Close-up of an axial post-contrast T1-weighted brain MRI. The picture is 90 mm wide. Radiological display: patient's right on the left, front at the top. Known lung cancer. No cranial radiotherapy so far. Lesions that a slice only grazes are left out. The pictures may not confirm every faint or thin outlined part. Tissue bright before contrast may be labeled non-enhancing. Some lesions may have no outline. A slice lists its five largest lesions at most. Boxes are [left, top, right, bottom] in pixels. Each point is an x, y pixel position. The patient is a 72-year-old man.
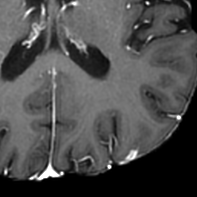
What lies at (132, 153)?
There is an enhancing lesion in the left parieto-occipital region, measuring 7 × 5 mm.
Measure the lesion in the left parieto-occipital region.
About 7 × 5 mm.
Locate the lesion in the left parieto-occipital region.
Box [125, 149, 138, 162].